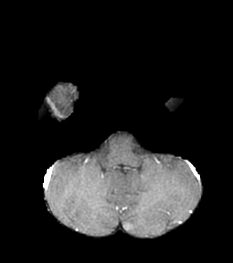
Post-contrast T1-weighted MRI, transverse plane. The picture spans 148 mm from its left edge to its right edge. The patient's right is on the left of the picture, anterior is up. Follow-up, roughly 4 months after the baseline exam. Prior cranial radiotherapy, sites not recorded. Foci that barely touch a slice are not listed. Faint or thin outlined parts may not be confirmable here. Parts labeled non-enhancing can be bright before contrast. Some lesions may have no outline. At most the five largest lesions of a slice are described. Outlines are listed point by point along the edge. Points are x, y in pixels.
An enhancing lesion, 7 × 6 mm, lies in the cerebellum near the midline. In the picture: outline 125,222 133,223 134,229 130,231 125,231 123,229 123,225.